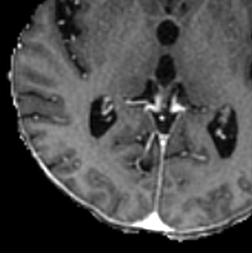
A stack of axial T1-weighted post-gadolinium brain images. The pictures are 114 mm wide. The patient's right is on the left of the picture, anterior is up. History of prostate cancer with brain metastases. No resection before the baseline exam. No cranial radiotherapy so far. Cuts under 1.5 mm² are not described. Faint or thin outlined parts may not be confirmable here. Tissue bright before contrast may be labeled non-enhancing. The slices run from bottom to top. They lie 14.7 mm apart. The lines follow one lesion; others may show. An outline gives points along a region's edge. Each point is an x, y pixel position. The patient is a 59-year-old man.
Slice 1: the lesion has no outline here.
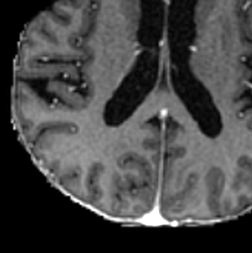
Slice 2: 35 mm long and up to 3 mm thick, outline (62, 186) (65, 186) (67, 189) (70, 190) (73, 195) (77, 196) (81, 200) (89, 201) (92, 206) (95, 206) (100, 211) (107, 211) (110, 214) (121, 217) (127, 226) (122, 226) (120, 222) (118, 224) (110, 220) (106, 220) (104, 217) (96, 215) (94, 211) (88, 210) (85, 207) (81, 206) (78, 202) (73, 202) (69, 196) (61, 193) (60, 190).
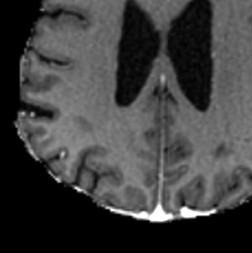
Slice 3: 27 mm long and up to 3 mm thick, outline (94, 198) (104, 201) (109, 205) (118, 206) (120, 209) (125, 209) (128, 211) (141, 211) (144, 216) (148, 218) (145, 220) (143, 217) (132, 217) (114, 214) (112, 211) (106, 209) (105, 207) (93, 202) (92, 199).
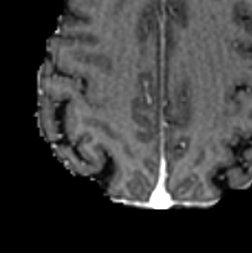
Slice 4: 16 mm long and up to 3 mm thick, outline (116, 200) (141, 201) (143, 203) (144, 202) (148, 202) (149, 204) (149, 209) (145, 209) (142, 206) (124, 205) (123, 203) (120, 201).
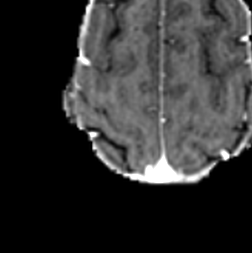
Slice 5: 61 mm from end to end in two parts, parts at outline (77, 70) (82, 74) (82, 112) (83, 120) (88, 127) (87, 131) (77, 127) (75, 118) (72, 116) (73, 103) (66, 101) (64, 97) (66, 91) (72, 89) (72, 76) and outline (93, 143) (97, 143) (103, 149) (103, 151) (107, 153) (108, 157) (113, 159) (115, 163) (118, 163) (124, 168) (134, 171) (136, 174) (148, 176) (149, 183) (143, 183) (141, 180) (132, 180) (129, 176) (117, 174) (114, 169) (108, 168) (98, 158) (97, 152) (92, 149).
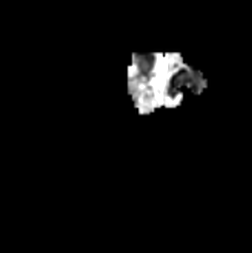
Slice 6: 23 mm long and up to 5 mm thick, outline (133, 61) (137, 61) (142, 67) (142, 85) (139, 87) (139, 102) (142, 104) (141, 112) (134, 106) (132, 101) (131, 66).
- The images show a sheet-like enhancing lesion over the right frontoparietal region.
- It extends over 61 mm in the axial plane and 75 mm in height; volume 4.8 mL.